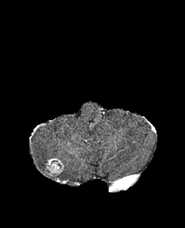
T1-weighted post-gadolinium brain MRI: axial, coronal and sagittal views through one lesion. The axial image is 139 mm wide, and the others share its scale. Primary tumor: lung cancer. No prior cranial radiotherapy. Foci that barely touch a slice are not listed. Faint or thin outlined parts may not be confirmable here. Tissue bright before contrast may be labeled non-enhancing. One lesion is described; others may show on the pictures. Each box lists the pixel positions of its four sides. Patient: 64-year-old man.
Axial: 16 × 15 mm, box left=45, top=158, right=64, bottom=176.
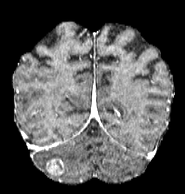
Coronal: 16 × 15 mm, box left=46, top=157, right=65, bottom=176.
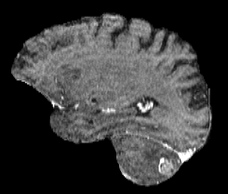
Sagittal: 16 × 15 mm, box left=158, top=157, right=177, bottom=176.
{"lesion": "enhancing lesion in the right cerebellar hemisphere", "size": "16 × 15 mm axial, 14 mm high, 1.6 mL", "non-enhancing core": "15%"}